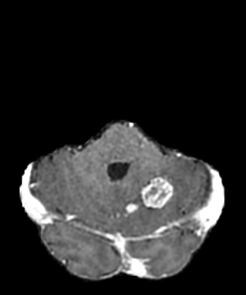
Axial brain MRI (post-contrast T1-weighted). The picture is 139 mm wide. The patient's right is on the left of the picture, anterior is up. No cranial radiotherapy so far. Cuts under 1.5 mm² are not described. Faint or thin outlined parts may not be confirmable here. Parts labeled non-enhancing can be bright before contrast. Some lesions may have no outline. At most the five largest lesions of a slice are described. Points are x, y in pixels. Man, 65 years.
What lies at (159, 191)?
There is an enhancing metastasis in the left posterior fossa, measuring 20 × 16 mm. It is partly non-enhancing.
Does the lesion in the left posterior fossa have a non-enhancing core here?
Yes, a non-enhancing core is outlined in it.